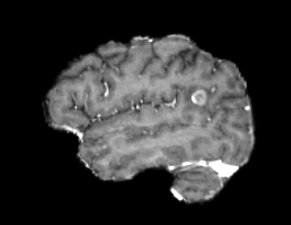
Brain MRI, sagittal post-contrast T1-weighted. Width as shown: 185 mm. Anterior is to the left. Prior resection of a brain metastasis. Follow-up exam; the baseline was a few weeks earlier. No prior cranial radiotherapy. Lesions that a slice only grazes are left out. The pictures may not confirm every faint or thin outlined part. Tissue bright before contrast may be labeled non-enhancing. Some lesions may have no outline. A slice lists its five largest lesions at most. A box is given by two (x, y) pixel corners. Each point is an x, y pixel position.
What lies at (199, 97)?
There is an enhancing metastasis in the right temporoparietal region, measuring 12 × 11 mm. A non-enhancing core lies within it.
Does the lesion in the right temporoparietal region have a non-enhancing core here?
Yes, a non-enhancing core is outlined in it.